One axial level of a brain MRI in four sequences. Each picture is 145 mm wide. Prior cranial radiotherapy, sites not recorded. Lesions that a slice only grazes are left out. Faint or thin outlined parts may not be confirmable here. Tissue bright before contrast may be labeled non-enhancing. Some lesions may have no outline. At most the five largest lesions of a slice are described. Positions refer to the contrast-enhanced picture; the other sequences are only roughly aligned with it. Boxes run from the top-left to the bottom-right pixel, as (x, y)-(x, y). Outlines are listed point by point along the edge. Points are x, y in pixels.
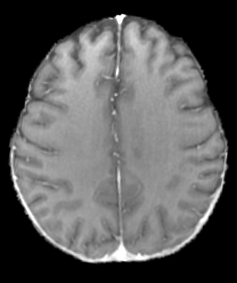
Contrast-enhanced T1-weighted image.
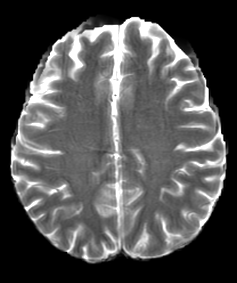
T2-weighted image.
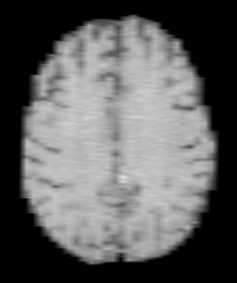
Unenhanced T1-weighted image.
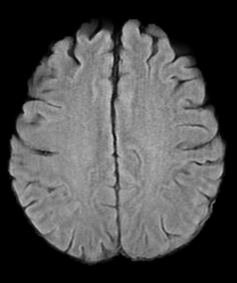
T2 FLAIR image.
Two lesions are outlined on this slice. A plaque-like enhancing deposit, 72 mm long and up to 3 mm thick, lies over the right parieto-occipital region. Position: outline (14, 185) (18, 186) (26, 204) (37, 222) (52, 239) (71, 251) (82, 254) (88, 259) (104, 258) (104, 262) (83, 262) (69, 253) (60, 250) (47, 240) (28, 216) (17, 192) (14, 189). Over the left cerebral hemisphere there is a plaque-like enhancing deposit, 75 mm from end to end in two parts. Position: parts at outline (222, 185) (222, 192) (211, 215) (208, 218) (208, 221) (199, 234) (196, 235) (195, 239) (192, 240) (178, 252) (172, 253) (169, 256) (150, 259) (146, 261) (138, 261) (139, 255) (144, 256) (151, 255) (154, 253) (160, 253) (168, 248) (172, 249) (187, 239) (196, 229) (196, 226) (199, 224) (200, 219) (205, 215) (207, 209) (211, 205) (211, 202) (214, 198) (213, 194) and box (221, 173)-(225, 183).